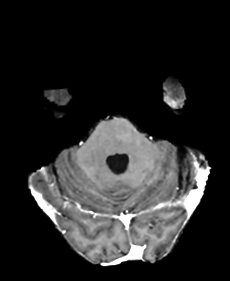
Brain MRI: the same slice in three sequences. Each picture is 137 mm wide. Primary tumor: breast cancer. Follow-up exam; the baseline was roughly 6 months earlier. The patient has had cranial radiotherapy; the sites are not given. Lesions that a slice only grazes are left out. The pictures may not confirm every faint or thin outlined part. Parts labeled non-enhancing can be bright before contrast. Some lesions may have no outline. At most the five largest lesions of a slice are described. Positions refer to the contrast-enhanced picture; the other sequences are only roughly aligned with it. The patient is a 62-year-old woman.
T1-weighted post-gadolinium image.
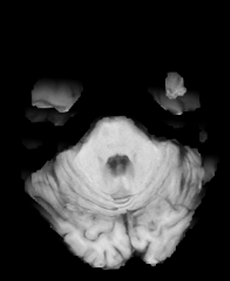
Unenhanced T1-weighted image.
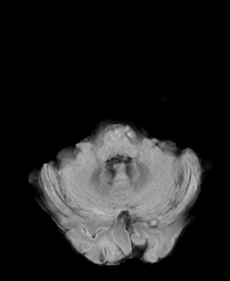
FLAIR image.
Findings: Postoperative cavity near the tentorium on the left, 4 mm.
Impression: Surgical cavity.